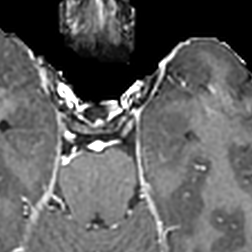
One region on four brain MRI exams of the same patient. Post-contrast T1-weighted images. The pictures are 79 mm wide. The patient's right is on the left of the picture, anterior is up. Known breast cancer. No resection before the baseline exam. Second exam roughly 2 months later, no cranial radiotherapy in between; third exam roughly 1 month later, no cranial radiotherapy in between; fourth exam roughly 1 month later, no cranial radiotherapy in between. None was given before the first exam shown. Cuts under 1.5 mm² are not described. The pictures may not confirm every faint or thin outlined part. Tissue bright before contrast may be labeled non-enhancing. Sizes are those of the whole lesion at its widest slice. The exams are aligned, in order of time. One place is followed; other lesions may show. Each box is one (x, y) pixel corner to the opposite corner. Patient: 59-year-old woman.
First exam: 6 × 3 mm, 0.03 mL, box (122, 120) to (134, 136).
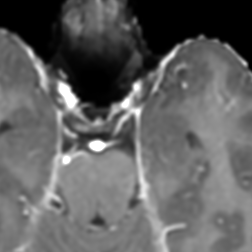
Second exam: no lesion outlined at this place.
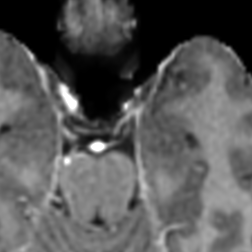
Third exam: no lesion outlined at this place.
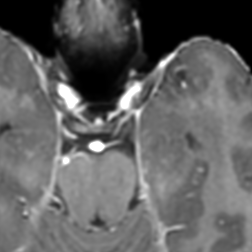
Fourth exam: no lesion outlined at this place.
{"lesion": "lesion on the left", "second exam": "is no longer outlined (previously 6 mm)", "third exam": "still has no outline", "fourth exam": "still has no outline"}